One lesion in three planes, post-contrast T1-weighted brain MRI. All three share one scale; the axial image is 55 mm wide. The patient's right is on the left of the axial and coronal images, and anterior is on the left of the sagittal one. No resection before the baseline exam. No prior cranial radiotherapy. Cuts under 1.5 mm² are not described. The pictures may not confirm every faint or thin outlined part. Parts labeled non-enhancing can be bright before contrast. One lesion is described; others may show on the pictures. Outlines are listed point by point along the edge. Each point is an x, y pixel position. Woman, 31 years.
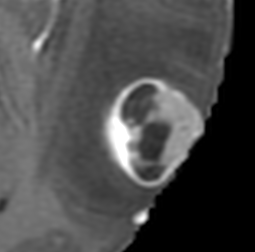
Axial: 24 × 22 mm, outline (141, 74) (180, 86) (208, 122) (156, 192) (129, 184) (101, 144) (102, 112).
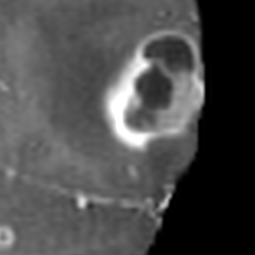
Coronal: 28 × 21 mm, outline (152, 30) (195, 34) (206, 95) (182, 140) (133, 154) (109, 138) (102, 92).
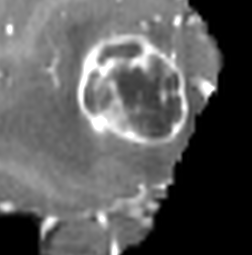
Sagittal: 28 × 24 mm, outline (113, 30) (140, 30) (179, 54) (192, 110) (176, 143) (104, 141) (83, 119) (79, 60).
- The images show a ring-enhancing lesion in the left temporoparietal region.
- Overall size: 24 × 22 mm axially, 27 mm craniocaudally; volume 6.9 mL.
- The non-enhancing core makes up 34% of its volume.